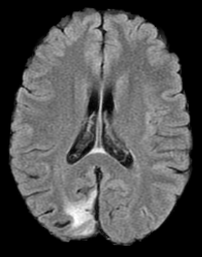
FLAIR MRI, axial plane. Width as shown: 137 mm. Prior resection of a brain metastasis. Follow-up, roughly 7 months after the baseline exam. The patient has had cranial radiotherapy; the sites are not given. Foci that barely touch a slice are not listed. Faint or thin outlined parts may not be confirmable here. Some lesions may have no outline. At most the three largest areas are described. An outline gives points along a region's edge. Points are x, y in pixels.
Findings: Bright signal of 34 × 27 mm borders the surgical cavity in the paramedian parieto-occipital region. Extent of the bright signal: outline 92,190 97,192 92,210 93,218 96,221 95,231 85,237 76,237 69,232 71,220 64,213 64,198 76,202 88,198.
Impression: Perilesional edema.